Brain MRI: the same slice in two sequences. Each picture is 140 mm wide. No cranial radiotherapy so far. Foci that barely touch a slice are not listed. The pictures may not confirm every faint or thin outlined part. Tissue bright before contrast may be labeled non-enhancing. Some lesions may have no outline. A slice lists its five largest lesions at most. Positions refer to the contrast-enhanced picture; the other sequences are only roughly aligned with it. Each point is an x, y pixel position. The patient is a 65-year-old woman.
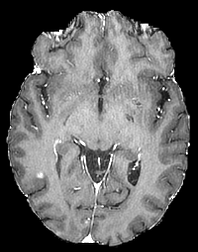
Contrast-enhanced T1-weighted image.
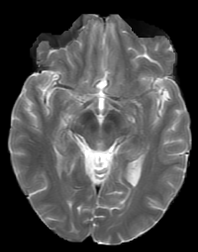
T2-weighted image.
This slice shows three metastases. In the right temporal lobe there is a metastasis, 5 × 5 mm. Location in the picture: (40, 174). There is an enhancing nodule in the right occipital lobe, measuring 4 mm. Position: (58, 233). In the right occipital lobe there is an enhancing lesion, 3 mm. Location in the picture: (86, 222).